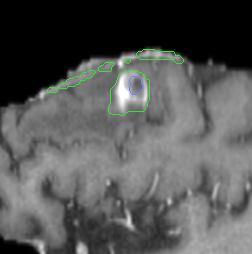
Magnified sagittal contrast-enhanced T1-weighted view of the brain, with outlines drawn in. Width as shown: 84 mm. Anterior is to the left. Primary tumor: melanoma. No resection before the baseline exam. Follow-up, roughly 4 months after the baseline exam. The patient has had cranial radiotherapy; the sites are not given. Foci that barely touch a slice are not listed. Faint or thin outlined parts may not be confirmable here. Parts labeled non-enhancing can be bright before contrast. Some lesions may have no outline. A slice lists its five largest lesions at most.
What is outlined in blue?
The non-enhancing core, 6 × 5 mm.
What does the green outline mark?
A plaque-like enhancing deposit, 46 mm from end to end in six parts, lies over the left frontal region. A small part of it does not enhance.